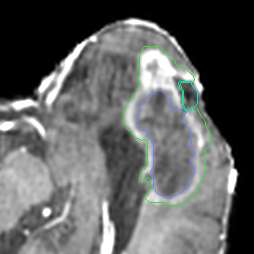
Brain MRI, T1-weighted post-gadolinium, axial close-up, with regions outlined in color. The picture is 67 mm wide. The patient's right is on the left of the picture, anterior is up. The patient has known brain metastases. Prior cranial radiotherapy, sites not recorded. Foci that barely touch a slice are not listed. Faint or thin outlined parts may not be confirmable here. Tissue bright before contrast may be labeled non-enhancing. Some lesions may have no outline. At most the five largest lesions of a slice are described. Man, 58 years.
Green: tumor; blue: non-enhancing core; cyan: surgical cavity.
A resection cavity of 8 × 5 mm lies in the left temporal lobe. There is enhancement along the surgical cavity in the left temporal lobe, measuring 42 mm long and up to 16 mm thick. It enhances as a rim around a non-enhancing center.